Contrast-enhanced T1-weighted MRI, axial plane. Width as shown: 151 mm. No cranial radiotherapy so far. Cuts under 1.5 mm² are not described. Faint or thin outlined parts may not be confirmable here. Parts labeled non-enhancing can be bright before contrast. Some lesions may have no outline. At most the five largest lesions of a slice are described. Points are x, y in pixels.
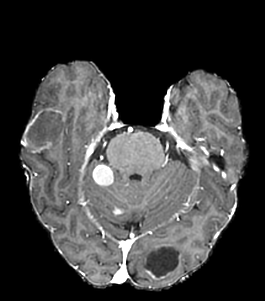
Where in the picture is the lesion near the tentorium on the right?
(102, 175).
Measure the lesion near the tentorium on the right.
About 15 × 12 mm.